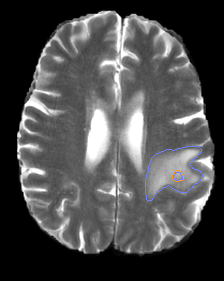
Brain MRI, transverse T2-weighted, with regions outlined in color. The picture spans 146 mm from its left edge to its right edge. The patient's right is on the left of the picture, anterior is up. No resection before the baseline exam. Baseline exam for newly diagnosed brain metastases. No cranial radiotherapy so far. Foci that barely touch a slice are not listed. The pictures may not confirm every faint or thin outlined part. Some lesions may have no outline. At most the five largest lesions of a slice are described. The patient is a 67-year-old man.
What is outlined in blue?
T2-bright signal (edema), covering 8.0 cm² of this slice.
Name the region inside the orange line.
There is a lesion in the left frontoparietal region, measuring 7 × 7 mm.